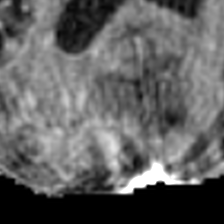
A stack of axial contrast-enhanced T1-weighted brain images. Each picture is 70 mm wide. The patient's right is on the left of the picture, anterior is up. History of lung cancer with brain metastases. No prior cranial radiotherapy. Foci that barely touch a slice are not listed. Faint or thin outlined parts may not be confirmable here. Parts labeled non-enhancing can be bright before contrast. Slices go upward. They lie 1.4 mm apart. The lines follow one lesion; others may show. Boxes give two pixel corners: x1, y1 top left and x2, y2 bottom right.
Slice 1: the lesion has no outline here.
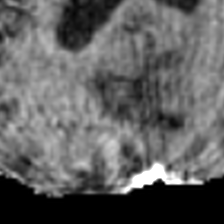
Slice 2: 5 × 4 mm, box x1=75 y1=158 x2=89 y2=171.
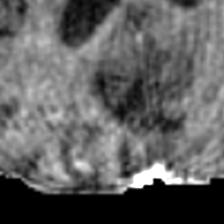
Slice 3: 7 × 5 mm, box x1=73 y1=158 x2=91 y2=174.
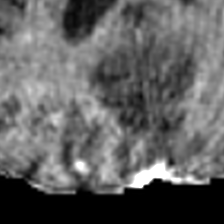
Slice 4: 13 × 6 mm in two parts, parts at box x1=73 y1=158 x2=90 y2=174 and box x1=98 y1=162 x2=114 y2=181.
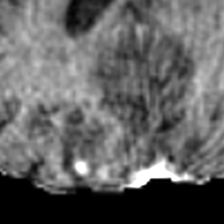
Slice 5: 11 × 6 mm in two parts, parts at box x1=73 y1=158 x2=89 y2=177 and box x1=98 y1=165 x2=107 y2=178.
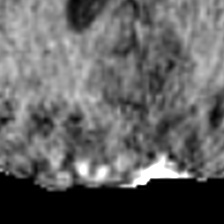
Slice 6: 10 × 6 mm in two parts, parts at box x1=75 y1=162 x2=89 y2=178 and box x1=95 y1=165 x2=107 y2=181.
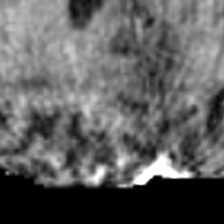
Slice 7: 9 × 8 mm, box x1=81 y1=165 x2=107 y2=185.
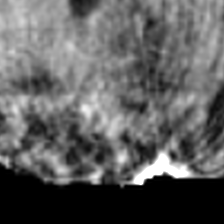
Slice 8: 6 × 4 mm, box x1=89 y1=169 x2=105 y2=185.
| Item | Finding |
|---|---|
| Lesion | metastatic lesion in the right parieto-occipital region |
| Size | 13 × 6 mm axial, 10 mm high, 0.26 mL |